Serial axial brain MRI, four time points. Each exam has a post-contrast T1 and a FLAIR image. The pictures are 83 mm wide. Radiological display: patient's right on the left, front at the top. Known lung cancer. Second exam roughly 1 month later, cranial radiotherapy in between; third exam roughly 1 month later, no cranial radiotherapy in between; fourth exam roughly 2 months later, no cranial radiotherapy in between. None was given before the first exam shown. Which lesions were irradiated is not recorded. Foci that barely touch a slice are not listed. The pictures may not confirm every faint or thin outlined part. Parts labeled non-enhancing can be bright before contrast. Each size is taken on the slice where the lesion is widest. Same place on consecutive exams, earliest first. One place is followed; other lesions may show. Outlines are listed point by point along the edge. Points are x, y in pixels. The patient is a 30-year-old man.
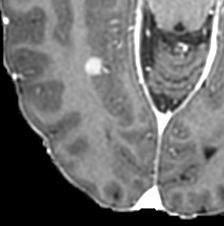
First exam: 8 × 7 mm, 0.21 mL, outline 90,56 101,58 103,69 100,75 90,76 85,72 84,64.
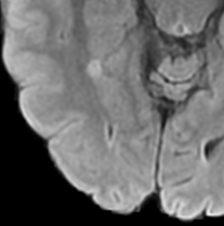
First exam, FLAIR: no edema outlined at this level.
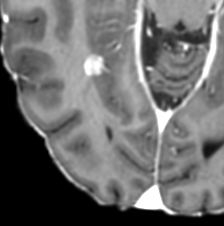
Second exam: 9 × 8 mm, 0.29 mL, outline 91,52 103,57 103,69 100,74 88,76 82,68 82,62.
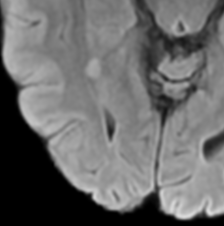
Second exam, FLAIR: no edema outlined at this level.
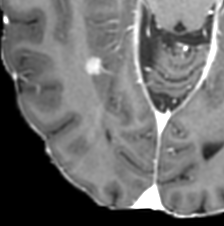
Third exam: 8 × 6 mm, 0.17 mL, outline 88,58 101,58 103,69 100,75 88,74 85,68.
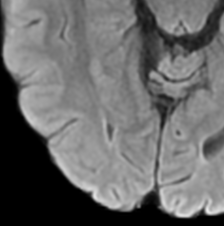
Third exam, FLAIR: no edema outlined at this level.
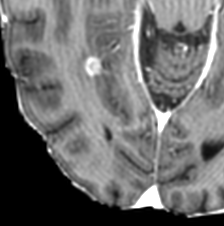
Fourth exam: 9 × 7 mm, 0.22 mL, outline 90,56 99,58 101,62 100,73 93,78 88,77 84,70 84,62.
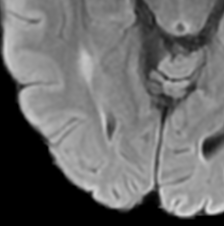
Fourth exam, FLAIR: edema 13 × 6 mm at this level, 0.46 mL in all.
{"lesion": "lesion in the right temporo-occipital region", "second exam": "measures 9 mm, previously 8 mm (volume 0.21 to 0.29 mL)", "third exam": "measures 8 mm, previously 9 mm (volume 0.29 to 0.17 mL)", "fourth exam": "measures 9 mm against 8 mm before (volume 0.17 to 0.22 mL)"}